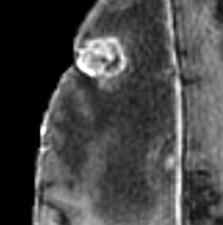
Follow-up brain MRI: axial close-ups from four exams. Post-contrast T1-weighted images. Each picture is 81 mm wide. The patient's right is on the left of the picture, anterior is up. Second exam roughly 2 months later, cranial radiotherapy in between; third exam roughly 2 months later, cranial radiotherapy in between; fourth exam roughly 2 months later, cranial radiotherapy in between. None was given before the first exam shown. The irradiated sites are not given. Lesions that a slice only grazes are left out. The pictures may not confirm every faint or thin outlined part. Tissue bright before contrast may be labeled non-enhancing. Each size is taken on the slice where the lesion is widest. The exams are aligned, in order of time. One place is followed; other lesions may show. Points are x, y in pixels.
First exam: 22 × 20 mm, 3.4 mL, (103, 58).
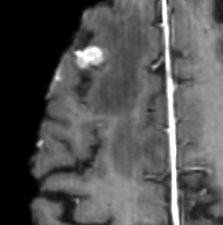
Second exam: 11 × 9 mm, 0.61 mL, (91, 55).
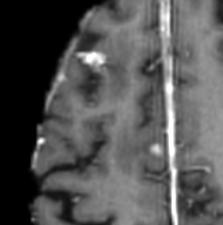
Third exam: 10 × 7 mm, 0.25 mL, (93, 58).
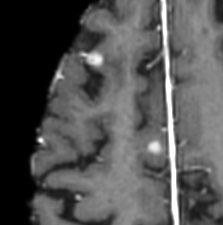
Fourth exam: 7 × 6 mm, 0.14 mL, (94, 59).
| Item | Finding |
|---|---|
| Lesion | metastasis in the right frontal lobe |
| Second exam | has shrunk from 22 to 11 mm |
| Third exam | measures 10 mm against 11 mm before (volume 0.61 to 0.25 mL) |
| Fourth exam | decreased from 10 to 7 mm |